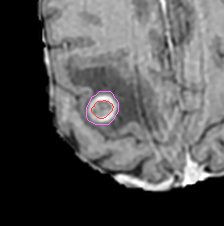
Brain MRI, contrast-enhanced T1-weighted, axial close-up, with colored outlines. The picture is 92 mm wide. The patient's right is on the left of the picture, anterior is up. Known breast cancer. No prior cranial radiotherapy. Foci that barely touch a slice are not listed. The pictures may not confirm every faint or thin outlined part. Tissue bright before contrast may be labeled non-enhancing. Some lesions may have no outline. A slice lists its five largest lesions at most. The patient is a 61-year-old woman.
Magenta: tumor; red: non-enhancing core.
Findings: In the right frontoparietal region there is an enhancing lesion, 15 × 12 mm. A rim of enhancement surrounds a non-enhancing core.